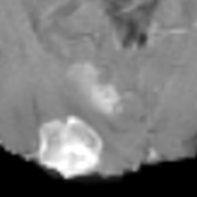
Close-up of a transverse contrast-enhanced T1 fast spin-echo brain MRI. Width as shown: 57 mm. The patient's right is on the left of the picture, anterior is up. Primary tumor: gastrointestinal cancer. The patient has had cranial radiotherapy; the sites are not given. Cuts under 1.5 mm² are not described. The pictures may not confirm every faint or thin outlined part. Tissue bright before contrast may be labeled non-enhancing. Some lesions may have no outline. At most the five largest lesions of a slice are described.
{"lesion 1": "metastasis in the right parieto-occipital region, 21 × 18 mm, with a part labeled non-enhancing", "lesion 2": "enhancing metastasis in the right parieto-occipital region, 21 × 10 mm"}